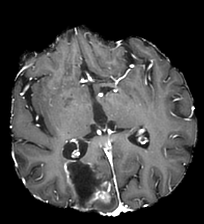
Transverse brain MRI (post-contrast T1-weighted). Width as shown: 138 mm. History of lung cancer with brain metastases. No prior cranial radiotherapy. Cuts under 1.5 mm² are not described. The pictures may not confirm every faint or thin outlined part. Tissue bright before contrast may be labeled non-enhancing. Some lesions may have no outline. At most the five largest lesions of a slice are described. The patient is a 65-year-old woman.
There is a surgical cavity in the right parieto-occipital region, 34 × 26 mm on this slice. Enhancing tissue at the cavity margin, 40 × 19 mm in two parts, lies in the right parieto-occipital region.